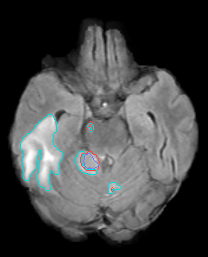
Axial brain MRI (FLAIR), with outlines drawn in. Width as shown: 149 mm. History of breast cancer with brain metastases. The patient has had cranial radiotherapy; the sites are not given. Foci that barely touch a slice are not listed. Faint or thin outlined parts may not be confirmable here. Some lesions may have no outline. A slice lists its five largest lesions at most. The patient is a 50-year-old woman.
Red: tumor; blue: non-enhancing core; cyan: FLAIR-bright signal (edema or treatment change).
Three metastases lie at this level. A lesion in the right posterior fossa measures 15 × 12 mm. Bright T2/FLAIR signal (edema or treatment change) of 20 × 10 mm is outlined beside it. On the right there is a metastasis, 6 × 4 mm in two parts. Bright T2/FLAIR signal (edema or treatment change) of 5 × 4 mm is outlined beside it. A metastasis, 2 mm, lies in the left medial cerebellum. T2/FLAIR-bright signal around it, in keeping with edema, spans 9 × 7 mm.